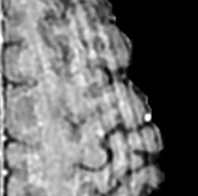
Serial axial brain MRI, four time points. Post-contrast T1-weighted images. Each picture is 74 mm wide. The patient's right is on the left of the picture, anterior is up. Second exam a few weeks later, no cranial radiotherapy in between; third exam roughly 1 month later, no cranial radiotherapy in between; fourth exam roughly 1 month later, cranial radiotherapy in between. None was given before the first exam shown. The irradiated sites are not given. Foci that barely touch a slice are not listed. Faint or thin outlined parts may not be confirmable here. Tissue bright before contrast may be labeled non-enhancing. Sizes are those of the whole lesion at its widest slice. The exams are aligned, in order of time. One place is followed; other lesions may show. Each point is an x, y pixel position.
First exam: 4 mm, 0.01 mL, (100, 132).
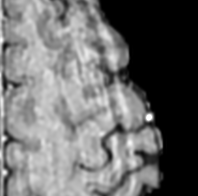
Second exam: 4 mm, 0.02 mL, faint, (102, 133).
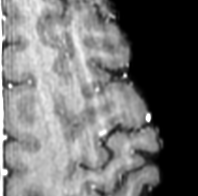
Third exam: 5 × 3 mm, 0.03 mL, (104, 132).
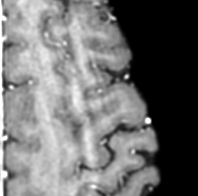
Fourth exam: no lesion outlined at this place.
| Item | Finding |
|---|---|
| Lesion | metastasis in the left frontoparietal region |
| Second exam | measures 4 mm, previously 4 mm (volume 0.01 to 0.02 mL) |
| Third exam | measures 5 mm, previously 4 mm (volume 0.02 to 0.03 mL) |
| Fourth exam | is no longer outlined (previously 5 mm) |